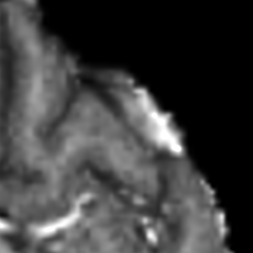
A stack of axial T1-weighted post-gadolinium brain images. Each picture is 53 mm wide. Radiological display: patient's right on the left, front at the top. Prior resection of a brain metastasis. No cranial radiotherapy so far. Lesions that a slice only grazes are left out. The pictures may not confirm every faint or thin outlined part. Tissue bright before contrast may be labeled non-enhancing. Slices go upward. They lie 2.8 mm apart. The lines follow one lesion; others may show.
Slice 1: the lesion has no outline here.
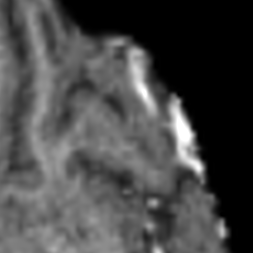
Slice 2: 13 mm long and up to 4 mm thick.
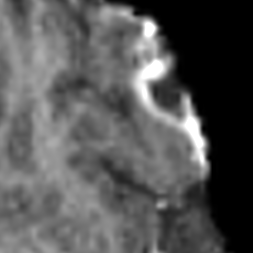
Slice 3: 23 × 9 mm in two parts.
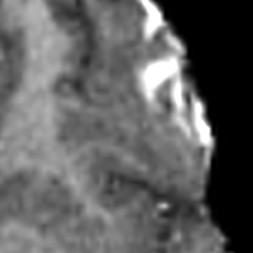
Slice 4: 19 mm long and up to 6 mm thick.
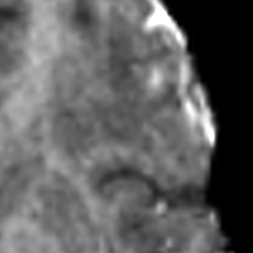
Slice 5: 19 × 10 mm in four parts.
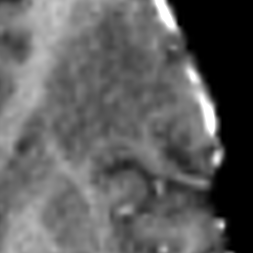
Slice 6: 11 mm long and up to 2 mm thick.
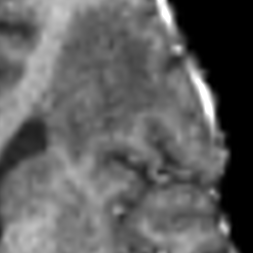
Slice 7: the lesion has no outline here.
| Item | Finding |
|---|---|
| Lesion | enhancing tissue at the cavity margin in the left frontal lobe |
| Size | 23 mm in the axial plane and 13 mm in height, 0.71 mL |